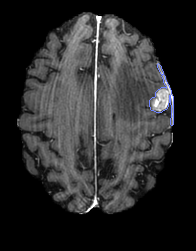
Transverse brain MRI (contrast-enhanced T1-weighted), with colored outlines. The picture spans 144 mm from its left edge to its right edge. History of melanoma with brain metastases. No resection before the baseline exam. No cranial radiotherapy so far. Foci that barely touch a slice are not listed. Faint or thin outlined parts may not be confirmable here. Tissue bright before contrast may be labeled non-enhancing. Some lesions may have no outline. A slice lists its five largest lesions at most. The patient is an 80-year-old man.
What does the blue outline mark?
A plaque-like enhancing deposit over the left frontal region measures 46 mm from end to end in two parts.